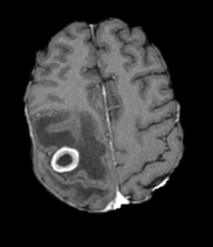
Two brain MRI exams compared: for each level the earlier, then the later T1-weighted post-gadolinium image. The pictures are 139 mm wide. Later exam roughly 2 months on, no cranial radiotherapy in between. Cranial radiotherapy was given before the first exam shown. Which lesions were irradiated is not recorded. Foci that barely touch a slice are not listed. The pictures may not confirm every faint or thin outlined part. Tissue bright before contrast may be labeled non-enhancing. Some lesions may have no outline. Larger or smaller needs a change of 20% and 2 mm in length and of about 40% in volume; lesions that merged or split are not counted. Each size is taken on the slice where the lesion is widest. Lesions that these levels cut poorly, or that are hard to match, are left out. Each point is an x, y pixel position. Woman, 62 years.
Level 1, earlier: lesion in the right frontoparietal region, 21 mm, (66, 159).
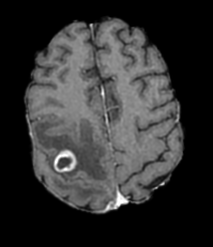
Level 1, later: the lesion in the right frontoparietal region measures 17 mm against 21 mm before (volume 3.5 to 2.2 mL), (66, 160).
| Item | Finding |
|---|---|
| Outlined metastases | 1 earlier, 1 later |
| Their volume | 3.5 to 2.2 mL |